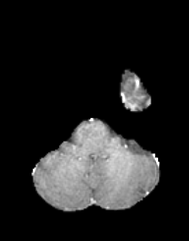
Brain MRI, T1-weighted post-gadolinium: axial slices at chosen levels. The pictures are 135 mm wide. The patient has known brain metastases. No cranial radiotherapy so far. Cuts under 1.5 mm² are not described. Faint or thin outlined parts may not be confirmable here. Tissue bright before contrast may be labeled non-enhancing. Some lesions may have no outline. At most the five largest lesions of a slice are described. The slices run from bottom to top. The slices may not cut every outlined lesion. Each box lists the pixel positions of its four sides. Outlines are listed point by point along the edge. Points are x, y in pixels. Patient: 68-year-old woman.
Slice 1: No metastasis recorded here.
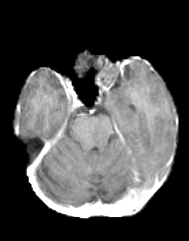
Slice 2: No lesion marked on this slice.
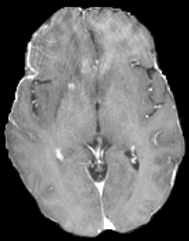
Slice 3: Metastasis in the right deep gray matter, 7 × 6 mm, outline (70, 82) (75, 83) (75, 90) (69, 90) (68, 83); enhancing nodule near the midline, 10 × 6 mm, outline (83, 59) (88, 60) (86, 65) (86, 73) (82, 73) (81, 71).
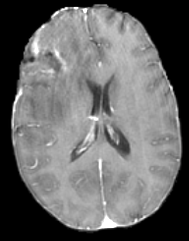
Slice 4: Enhancing tissue at the cavity margin in the right frontal lobe, 6 × 6 mm, outline (35, 42) (37, 42) (40, 49) (32, 49); enhancing tissue at the cavity margin in the right cerebral hemisphere, 21 mm long and up to 6 mm thick, outline (54, 47) (59, 49) (59, 53) (61, 54) (62, 57) (64, 59) (65, 59) (65, 60) (67, 62) (68, 62) (68, 65) (69, 66) (72, 66) (72, 68) (70, 69) (70, 72) (69, 73) (63, 73) (62, 72) (61, 70) (62, 64) (60, 62) (59, 62) (59, 60) (58, 59) (59, 57) (59, 55) (58, 54) (58, 52) (57, 51) (55, 51) (54, 49) (52, 49); surgical cavity in the right frontal lobe, 29 × 20 mm; outline (42, 48) (55, 49) (58, 51) (58, 58) (62, 63) (61, 73) (47, 75) (46, 73) (34, 70) (27, 65) (28, 50).
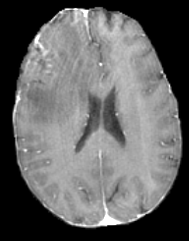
Slice 5: Enhancement along the surgical cavity in the right frontal lobe, 6 × 4 mm, outline (38, 41) (40, 41) (43, 45) (44, 45) (44, 48) (40, 48) (38, 47) (37, 45) (37, 42); surgical cavity in the right frontal lobe, 18 × 10 mm; outline (35, 45) (36, 48) (37, 46) (41, 48) (54, 49) (55, 55) (52, 61) (49, 62) (42, 61) (41, 59) (32, 59) (30, 50).
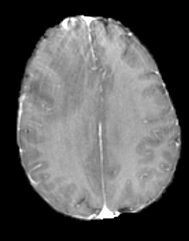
Slice 6: No lesion marked on this slice.
{"metastases": "2, total 0.28 mL", "largest by volume": "10 × 6 mm near the midline", "cavity": "in the right frontal lobe, 28 × 21 mm, with 0.86 mL of enhancing tissue at its margin"}